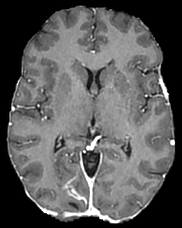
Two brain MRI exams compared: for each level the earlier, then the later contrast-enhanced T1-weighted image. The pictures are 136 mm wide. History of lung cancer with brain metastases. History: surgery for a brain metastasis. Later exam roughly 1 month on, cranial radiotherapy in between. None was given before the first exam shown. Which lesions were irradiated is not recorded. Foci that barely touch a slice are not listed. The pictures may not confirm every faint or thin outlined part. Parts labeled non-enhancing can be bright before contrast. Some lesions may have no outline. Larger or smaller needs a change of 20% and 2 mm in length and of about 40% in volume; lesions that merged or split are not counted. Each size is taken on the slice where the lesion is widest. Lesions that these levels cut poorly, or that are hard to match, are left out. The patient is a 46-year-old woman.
Level 1, earlier: enhancing tissue at the cavity margin in the right parieto-occipital region, 33 mm.
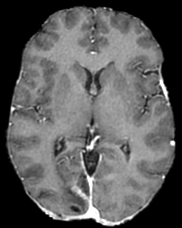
Level 1, later: the enhancing tissue at the cavity margin in the right parieto-occipital region is smaller: 16 mm, previously 33 mm.
{"outlined metastases apart from tissue at the site of surgery": "0 earlier, 0 later", "their volume": "0 to 0 mL", "changes": "one smaller"}